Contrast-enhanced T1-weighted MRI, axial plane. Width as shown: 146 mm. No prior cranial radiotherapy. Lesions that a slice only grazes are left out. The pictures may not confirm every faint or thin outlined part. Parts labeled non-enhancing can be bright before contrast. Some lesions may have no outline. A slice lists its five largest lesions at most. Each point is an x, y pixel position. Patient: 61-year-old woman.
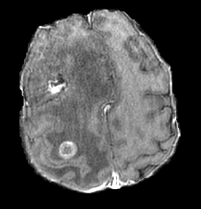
- Postoperative cavity in the right frontal lobe, 17 × 12 mm. Position: (55, 82).
- Enhancing tissue at the cavity margin, 14 × 7 mm in three parts, lies in the right frontal lobe. Position: parts at (47, 89) and (59, 90) and (62, 85).
- A metastatic lesion in the right frontoparietal region measures 16 × 15 mm. Location in the picture: (67, 150).